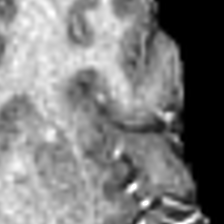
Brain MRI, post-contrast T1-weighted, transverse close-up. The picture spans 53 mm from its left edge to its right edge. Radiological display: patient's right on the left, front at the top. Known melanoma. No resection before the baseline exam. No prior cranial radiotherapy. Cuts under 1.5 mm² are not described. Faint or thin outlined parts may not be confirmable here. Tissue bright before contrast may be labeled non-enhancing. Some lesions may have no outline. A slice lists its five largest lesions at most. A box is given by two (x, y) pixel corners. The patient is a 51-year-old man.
{"lesion 1": "enhancing metastasis in the left deep gray matter, 4 mm; box (39, 124)-(56, 142)", "lesion 2": "enhancing lesion in the left fronto-insular region, 3 mm; box (94, 94)-(106, 103)"}